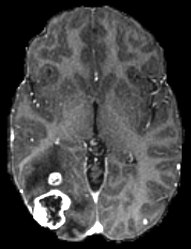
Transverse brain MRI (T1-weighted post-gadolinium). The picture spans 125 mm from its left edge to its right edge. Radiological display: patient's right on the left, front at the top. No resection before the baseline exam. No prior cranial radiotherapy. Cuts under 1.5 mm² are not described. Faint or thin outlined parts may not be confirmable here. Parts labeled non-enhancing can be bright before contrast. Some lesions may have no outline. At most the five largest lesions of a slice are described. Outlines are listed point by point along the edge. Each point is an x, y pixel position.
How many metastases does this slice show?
Three: 28 × 25 mm in the right cerebral hemisphere, 11 × 10 mm in the right temporo-occipital region and 5 mm in the left occipital lobe.
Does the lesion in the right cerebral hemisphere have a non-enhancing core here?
Yes, a non-enhancing core is outlined in it.
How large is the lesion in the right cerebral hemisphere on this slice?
About 28 × 25 mm.